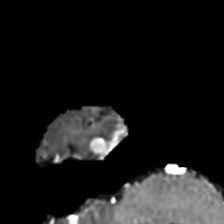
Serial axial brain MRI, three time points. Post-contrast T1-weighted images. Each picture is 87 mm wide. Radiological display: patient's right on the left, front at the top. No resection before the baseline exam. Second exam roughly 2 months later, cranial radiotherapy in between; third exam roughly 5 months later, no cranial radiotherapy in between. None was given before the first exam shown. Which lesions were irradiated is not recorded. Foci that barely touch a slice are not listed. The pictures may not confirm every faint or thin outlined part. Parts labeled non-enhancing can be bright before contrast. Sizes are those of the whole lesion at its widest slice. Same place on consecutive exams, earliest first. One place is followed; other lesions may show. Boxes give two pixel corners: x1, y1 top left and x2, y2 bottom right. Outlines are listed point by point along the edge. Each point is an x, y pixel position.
First exam: 8 × 7 mm, 0.16 mL, outline 94,137 102,137 108,143 102,156 92,153 89,149.
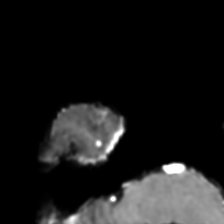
Second exam: 4 mm, 0.04 mL, box x1=95 y1=140 x2=102 y2=149.
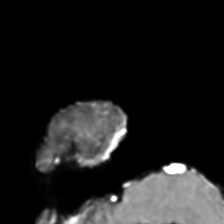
Third exam: 2 mm, 0.008 mL, faint, box x1=95 y1=142 x2=101 y2=146.
{"lesion": "lesion in the right temporal lobe", "second exam": "has shrunk from 8 to 4 mm", "third exam": "measures 2 mm against 4 mm before (volume 0.04 to 0.008 mL)"}